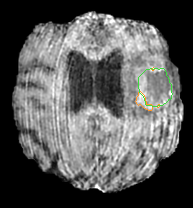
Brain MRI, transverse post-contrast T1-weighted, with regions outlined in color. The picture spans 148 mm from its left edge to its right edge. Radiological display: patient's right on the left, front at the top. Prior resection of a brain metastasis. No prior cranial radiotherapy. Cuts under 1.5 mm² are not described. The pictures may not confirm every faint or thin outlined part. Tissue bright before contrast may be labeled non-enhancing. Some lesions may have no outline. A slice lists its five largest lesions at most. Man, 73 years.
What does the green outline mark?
Postoperative cavity in the left frontal lobe, 31 × 29 mm.
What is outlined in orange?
There is enhancement along the surgical cavity in the left frontal lobe, measuring 32 × 19 mm in three parts.